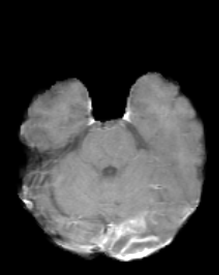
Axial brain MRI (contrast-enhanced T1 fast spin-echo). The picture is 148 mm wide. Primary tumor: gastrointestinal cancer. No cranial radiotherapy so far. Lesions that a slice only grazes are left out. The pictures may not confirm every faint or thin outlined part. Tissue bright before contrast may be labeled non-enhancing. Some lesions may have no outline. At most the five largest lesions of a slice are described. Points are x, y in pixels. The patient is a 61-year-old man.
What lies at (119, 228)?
Near the tentorium on the left there is enhancement along the surgical cavity, 22 × 12 mm in three parts.